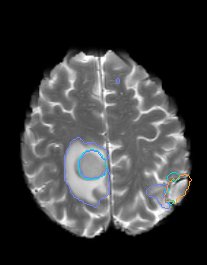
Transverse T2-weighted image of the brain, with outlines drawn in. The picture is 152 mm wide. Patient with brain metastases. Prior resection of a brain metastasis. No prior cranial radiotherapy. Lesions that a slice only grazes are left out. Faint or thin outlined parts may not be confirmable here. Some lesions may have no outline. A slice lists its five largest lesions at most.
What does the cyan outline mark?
A metastasis, 22 × 21 mm, lies in the right frontoparietal region. Over the left parietal region there is outlined tumor tissue, 23 mm from end to end in three parts.
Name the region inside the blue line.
T2-bright signal (edema or treatment change), covering 10.5 cm² of this slice.
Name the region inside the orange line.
Postoperative cavity in the left parieto-occipital region, 25 × 15 mm.